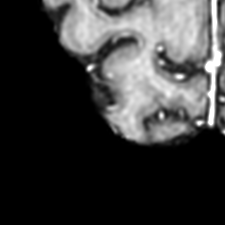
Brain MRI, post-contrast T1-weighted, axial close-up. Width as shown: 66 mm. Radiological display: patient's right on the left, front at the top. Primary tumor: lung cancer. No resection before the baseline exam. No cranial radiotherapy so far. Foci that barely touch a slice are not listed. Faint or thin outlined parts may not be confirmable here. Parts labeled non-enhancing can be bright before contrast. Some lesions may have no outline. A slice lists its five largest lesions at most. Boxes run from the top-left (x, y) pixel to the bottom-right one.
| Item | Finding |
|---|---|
| Lesion 1 | enhancing lesion in the right parietal lobe, 2 mm; box (107, 71) to (114, 78) |